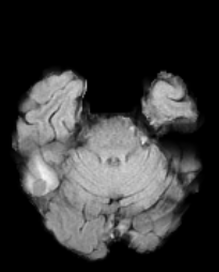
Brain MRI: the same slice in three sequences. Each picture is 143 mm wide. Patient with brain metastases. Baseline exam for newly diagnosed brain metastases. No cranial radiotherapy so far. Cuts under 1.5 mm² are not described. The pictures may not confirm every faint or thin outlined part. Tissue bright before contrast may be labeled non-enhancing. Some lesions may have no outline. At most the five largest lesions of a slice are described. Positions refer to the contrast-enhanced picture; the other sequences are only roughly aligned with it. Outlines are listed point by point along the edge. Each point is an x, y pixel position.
FLAIR image.
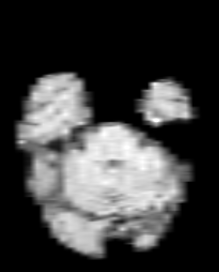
Pre-contrast T1-weighted image.
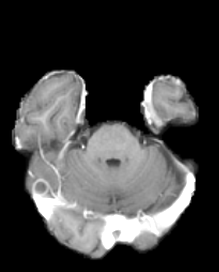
T1-weighted post-gadolinium image.
A ring-enhancing metastasis in the right temporal lobe measures 14 × 12 mm. A rim of enhancement surrounds a non-enhancing core. Surrounding edema measures 25 × 21 mm on this slice. In the picture: outline 36,179 46,179 49,182 50,190 46,196 43,197 33,196 32,185.